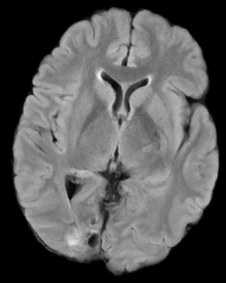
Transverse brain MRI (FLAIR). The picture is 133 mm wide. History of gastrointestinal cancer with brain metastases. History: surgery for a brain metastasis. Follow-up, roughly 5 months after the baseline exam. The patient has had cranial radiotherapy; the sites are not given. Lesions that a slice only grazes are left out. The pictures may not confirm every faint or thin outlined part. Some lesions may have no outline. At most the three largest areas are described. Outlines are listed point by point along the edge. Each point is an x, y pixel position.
{"edema 1": "14 × 11 mm near the tentorium on the right; outline 74,228 82,229 84,237 83,243 85,248 78,252 70,249 70,247 66,244 66,234 72,232"}